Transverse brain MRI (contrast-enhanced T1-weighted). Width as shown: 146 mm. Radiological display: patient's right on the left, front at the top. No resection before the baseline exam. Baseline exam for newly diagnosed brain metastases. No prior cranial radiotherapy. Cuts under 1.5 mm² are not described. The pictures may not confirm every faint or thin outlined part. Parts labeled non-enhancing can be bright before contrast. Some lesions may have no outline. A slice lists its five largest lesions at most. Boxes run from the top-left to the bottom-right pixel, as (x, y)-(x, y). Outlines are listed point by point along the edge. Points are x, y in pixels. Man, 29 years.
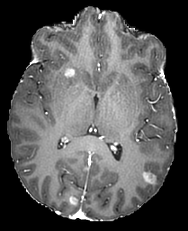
- Four lesions are outlined on this slice.
- There is a metastasis in the right deep gray matter, measuring 10 × 8 mm. Location in the picture: outline (69, 67) (72, 67) (76, 71) (73, 77) (66, 77) (64, 75).
- There is an enhancing lesion in the right parieto-occipital region, measuring 9 × 7 mm. Location in the picture: outline (70, 196) (74, 196) (78, 199) (78, 205) (71, 205) (70, 204) (69, 202).
- A metastasis in the paramedian parietal region measures 3 mm. Location in the picture: box (85, 167)-(88, 170).
- A metastatic lesion in the left parietal lobe measures 14 × 10 mm. It is partly non-enhancing. Location in the picture: outline (143, 172) (154, 173) (157, 176) (156, 184) (148, 184) (145, 182) (142, 177).